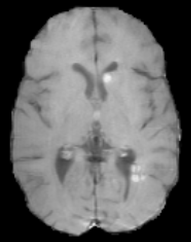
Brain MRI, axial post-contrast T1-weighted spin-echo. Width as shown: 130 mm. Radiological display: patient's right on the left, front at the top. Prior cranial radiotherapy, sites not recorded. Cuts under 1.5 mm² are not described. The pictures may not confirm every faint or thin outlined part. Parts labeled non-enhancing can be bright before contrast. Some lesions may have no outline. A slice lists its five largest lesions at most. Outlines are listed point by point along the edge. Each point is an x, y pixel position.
- This slice shows three metastases.
- In the left cerebral hemisphere there is a metastatic lesion, 8 × 6 mm. It has a part labeled non-enhancing. In the picture: outline 106,73 110,73 110,74 113,76 113,79 112,79 110,82 106,82 105,80 103,82 103,76 105,75.
- In the left cerebral hemisphere there is a lesion, 10 × 6 mm in two parts. It has a part labeled non-enhancing. In the picture: parts at outline 132,175 138,175 139,182 132,181 131,180 and outline 142,176 145,176 144,181 142,181 141,178.
- In the left cerebral hemisphere there is a metastasis, 8 × 6 mm. It is faint on this slice. Position: outline 134,166 141,166 141,172 136,171 135,173 132,173 131,169 132,169.